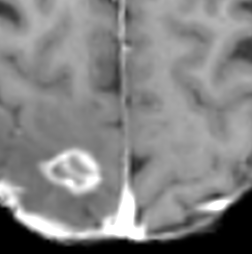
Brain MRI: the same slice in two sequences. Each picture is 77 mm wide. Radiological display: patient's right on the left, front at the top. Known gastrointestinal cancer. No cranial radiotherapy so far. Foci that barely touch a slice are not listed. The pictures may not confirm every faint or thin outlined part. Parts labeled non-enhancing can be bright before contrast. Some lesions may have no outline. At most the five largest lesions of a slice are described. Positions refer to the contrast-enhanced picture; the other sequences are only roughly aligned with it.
Post-contrast T1-weighted image.
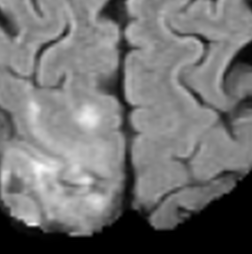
T2 FLAIR image.
{"cavity": "in the right frontoparietal region, 14 × 9 mm, edema 41 × 32 mm", "lesion 1": "enhancing tissue at the cavity margin in the right frontoparietal region, 22 mm long and up to 5 mm thick, within the edema around the cavity"}